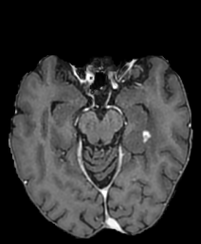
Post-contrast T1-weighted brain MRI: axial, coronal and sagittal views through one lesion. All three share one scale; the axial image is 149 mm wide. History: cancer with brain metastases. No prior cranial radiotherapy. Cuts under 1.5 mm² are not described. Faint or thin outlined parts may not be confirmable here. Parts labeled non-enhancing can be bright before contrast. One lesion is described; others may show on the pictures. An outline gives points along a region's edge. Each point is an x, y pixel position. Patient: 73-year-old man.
Axial: 11 × 8 mm, outline 144,130 151,132 152,136 144,144 142,140 143,139 142,132.
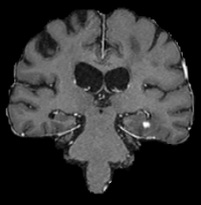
Coronal: 8 × 7 mm, outline 142,121 150,121 151,122 151,128 144,129 142,127.
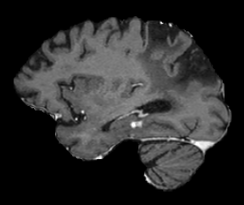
Sagittal: 11 × 7 mm, outline 139,120 144,121 142,128 132,129 130,127 131,121 138,121.
{"lesion": "enhancing lesion in the left temporal lobe", "size": "11 × 8 mm axial, 6 mm high, 0.22 mL"}